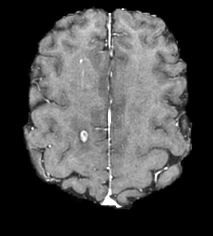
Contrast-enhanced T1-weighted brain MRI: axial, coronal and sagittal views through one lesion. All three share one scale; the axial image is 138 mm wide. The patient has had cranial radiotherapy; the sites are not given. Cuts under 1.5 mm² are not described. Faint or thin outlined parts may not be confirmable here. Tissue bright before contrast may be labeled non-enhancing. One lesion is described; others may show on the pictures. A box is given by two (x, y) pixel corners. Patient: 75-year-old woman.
Axial: 8 × 6 mm, box (80, 129)-(89, 142).
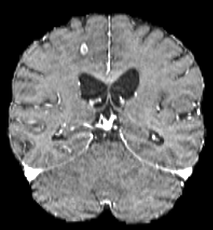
Coronal: 10 × 6 mm, box (80, 41)-(89, 56).
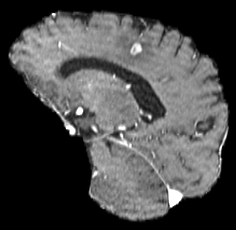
Sagittal: 12 × 8 mm, box (128, 41)-(142, 56).
The images show an enhancing metastasis in the right frontal lobe. Overall size: 8 × 6 mm axially, 10 mm craniocaudally; volume 0.22 mL.